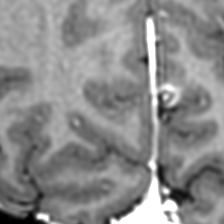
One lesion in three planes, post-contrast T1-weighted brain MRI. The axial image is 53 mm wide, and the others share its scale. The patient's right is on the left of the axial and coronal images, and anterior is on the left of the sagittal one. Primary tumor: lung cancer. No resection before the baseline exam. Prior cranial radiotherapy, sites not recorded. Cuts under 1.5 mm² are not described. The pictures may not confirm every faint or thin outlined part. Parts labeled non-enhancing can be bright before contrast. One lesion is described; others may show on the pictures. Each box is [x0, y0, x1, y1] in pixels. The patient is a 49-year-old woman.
Axial: 7 × 6 mm, box [160, 84, 181, 108].
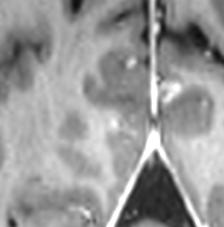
Coronal: 7 × 5 mm, box [158, 81, 181, 109].
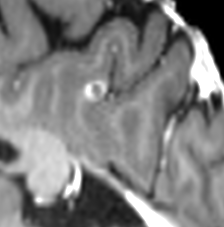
Sagittal: 9 × 7 mm, box [84, 81, 112, 112].
{"lesion": "metastasis in the paramedian parietal region", "size": "7 × 6 mm axial, 8 mm high, 0.09 mL"}